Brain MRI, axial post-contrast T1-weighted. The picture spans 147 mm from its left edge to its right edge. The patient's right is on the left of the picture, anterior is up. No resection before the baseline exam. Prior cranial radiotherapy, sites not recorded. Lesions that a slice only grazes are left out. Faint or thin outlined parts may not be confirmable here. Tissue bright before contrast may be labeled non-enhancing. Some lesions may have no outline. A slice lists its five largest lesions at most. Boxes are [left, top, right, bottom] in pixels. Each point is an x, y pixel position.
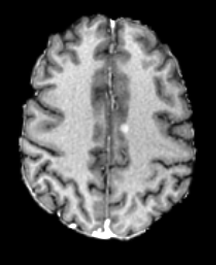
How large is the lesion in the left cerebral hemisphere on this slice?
About 8 × 7 mm.
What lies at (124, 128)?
In the left cerebral hemisphere there is an enhancing lesion, 8 × 7 mm.